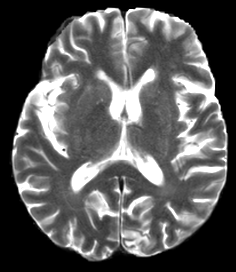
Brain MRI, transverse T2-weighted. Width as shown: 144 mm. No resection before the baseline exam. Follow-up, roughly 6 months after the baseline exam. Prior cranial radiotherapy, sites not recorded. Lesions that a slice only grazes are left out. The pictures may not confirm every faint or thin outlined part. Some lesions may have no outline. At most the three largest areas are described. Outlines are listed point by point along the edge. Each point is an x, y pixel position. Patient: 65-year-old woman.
Edema of 21 × 14 mm is seen at this level, with no outlined lesion in it. Extent of the bright signal: outline 125,229 142,231 158,243 146,253 136,253 122,243 126,237.